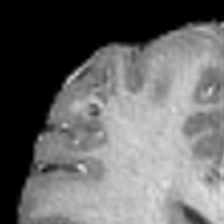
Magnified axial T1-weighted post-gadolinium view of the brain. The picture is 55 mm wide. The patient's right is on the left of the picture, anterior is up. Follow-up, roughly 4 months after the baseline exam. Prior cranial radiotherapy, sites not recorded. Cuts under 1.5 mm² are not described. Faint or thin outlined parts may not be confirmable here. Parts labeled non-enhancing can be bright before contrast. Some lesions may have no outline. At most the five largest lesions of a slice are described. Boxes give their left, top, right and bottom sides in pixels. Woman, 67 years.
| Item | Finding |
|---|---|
| Lesion 1 | faint lesion in the right frontal lobe, 4 mm; box left=90, top=95, right=104, bottom=107 |
| Lesion 2 | lesion in the right frontal lobe, 2 mm, faint; box left=96, top=121, right=106, bottom=124 |